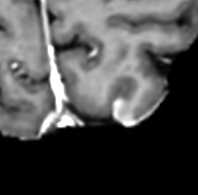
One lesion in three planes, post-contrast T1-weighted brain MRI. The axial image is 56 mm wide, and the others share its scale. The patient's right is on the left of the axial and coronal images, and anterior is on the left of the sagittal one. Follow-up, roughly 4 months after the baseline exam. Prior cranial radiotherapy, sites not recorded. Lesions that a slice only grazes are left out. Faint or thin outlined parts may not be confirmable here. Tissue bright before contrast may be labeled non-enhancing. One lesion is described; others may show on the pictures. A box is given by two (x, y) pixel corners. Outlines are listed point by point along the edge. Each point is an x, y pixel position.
Axial: 7 × 4 mm, outline (116, 98) (125, 99) (125, 110) (119, 120) (113, 115) (113, 101).
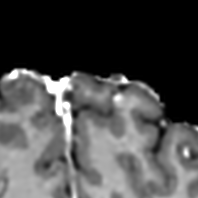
Coronal: 4 mm, box (113, 93)-(126, 105).
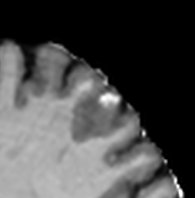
Sagittal: 6 × 4 mm, outline (106, 93) (112, 93) (120, 101) (101, 106) (98, 98).
Findings: The images show an enhancing metastasis in the left parietal lobe. Overall size: 7 × 4 mm axially, 4 mm craniocaudally; volume 0.04 mL.